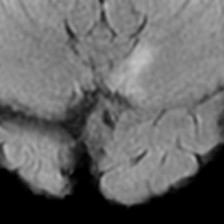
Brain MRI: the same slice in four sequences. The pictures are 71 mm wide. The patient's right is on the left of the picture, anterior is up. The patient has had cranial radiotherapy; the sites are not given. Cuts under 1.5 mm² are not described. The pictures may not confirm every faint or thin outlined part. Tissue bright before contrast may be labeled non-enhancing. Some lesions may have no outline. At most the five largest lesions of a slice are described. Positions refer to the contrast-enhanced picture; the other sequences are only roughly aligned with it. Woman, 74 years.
FLAIR image.
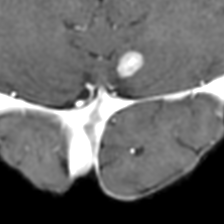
Post-contrast T1-weighted image.
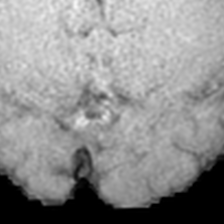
Unenhanced T1-weighted image.
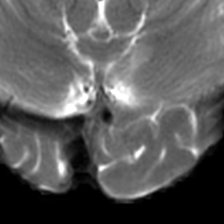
T2-weighted image.
{"lesion 1": "metastasis in the left cerebellar hemisphere, 10 × 9 mm, edema 8 × 4 mm beside it"}